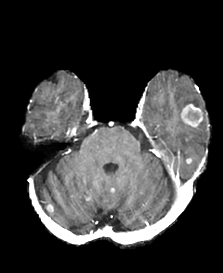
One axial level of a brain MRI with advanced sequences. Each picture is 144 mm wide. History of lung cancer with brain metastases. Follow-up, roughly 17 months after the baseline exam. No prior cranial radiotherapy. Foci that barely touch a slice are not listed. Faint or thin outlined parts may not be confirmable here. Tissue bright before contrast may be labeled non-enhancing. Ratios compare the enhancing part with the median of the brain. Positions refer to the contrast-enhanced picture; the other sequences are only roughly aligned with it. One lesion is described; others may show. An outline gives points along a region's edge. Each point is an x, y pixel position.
Post-contrast T1-weighted image.
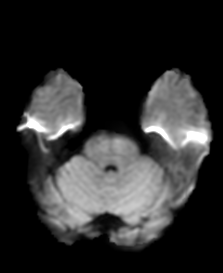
Diffusion-weighted image.
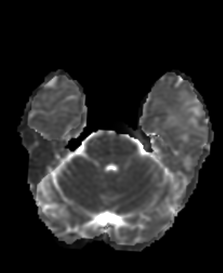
ADC map.
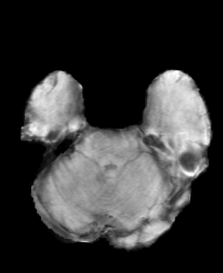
Susceptibility-weighted image.
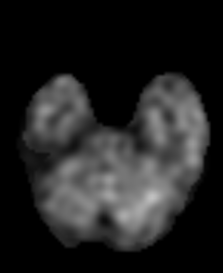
Arterial spin labeling perfusion image.
A metastatic lesion in the left temporal lobe measures 16 × 15 mm. It enhances as a rim around a non-enhancing center. Position: outline (189, 104) (200, 108) (203, 112) (203, 120) (196, 128) (185, 124) (180, 118) (184, 107). The ADC of the enhancing part is about 1.5 times that of brain. There is no marked susceptibility signal loss in it. The ASL signal of the enhancing part is about 1.2 times that of brain.